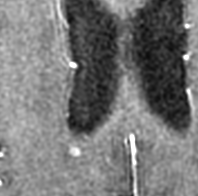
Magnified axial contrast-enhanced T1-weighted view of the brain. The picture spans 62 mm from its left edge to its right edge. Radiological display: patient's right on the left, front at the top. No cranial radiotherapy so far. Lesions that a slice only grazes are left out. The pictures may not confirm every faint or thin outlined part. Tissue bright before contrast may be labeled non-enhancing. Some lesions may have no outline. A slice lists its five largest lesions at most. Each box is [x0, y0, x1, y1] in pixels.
- There is an enhancing metastasis in the right parietal lobe, measuring 4 mm. In the picture: box [69, 145, 82, 157].